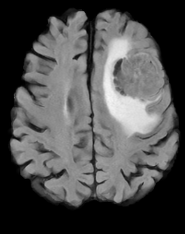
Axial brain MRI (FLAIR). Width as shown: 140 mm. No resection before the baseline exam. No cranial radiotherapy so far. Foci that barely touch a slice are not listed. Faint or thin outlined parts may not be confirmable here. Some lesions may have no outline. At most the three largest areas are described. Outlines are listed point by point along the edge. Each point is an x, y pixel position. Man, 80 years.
- Bright signal of 77 × 43 mm, in keeping with edema, lies around a 43 × 40 mm lesion in the left frontal lobe. Extent of the bright signal: outline (115, 38) (128, 38) (132, 43) (132, 55) (122, 56) (113, 63) (110, 83) (114, 92) (123, 99) (151, 98) (157, 93) (161, 95) (157, 102) (148, 108) (148, 111) (156, 113) (160, 120) (146, 135) (137, 133) (128, 137) (121, 126) (109, 114) (104, 101) (102, 77) (109, 44).